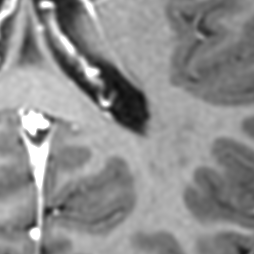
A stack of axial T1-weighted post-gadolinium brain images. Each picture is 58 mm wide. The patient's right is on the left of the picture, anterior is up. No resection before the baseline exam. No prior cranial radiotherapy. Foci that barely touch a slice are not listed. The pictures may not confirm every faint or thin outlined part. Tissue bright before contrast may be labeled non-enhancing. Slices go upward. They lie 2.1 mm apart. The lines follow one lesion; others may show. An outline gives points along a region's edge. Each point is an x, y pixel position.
Slice 1: the lesion has no outline here.
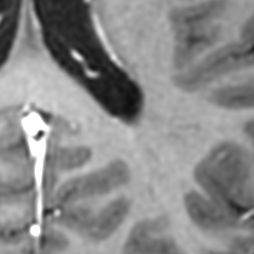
Slice 2: 8 × 5 mm, with a part labeled non-enhancing, outline (170, 144) (183, 156) (180, 171) (171, 171) (154, 153).
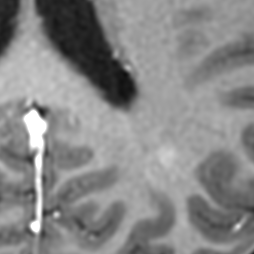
Slice 3: 9 × 5 mm, with a part labeled non-enhancing, outline (159, 139) (181, 151) (185, 163) (182, 169) (171, 170) (152, 154) (151, 148).
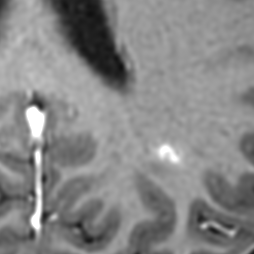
Slice 4: 8 × 5 mm, with a part labeled non-enhancing, outline (159, 141) (182, 147) (186, 163) (171, 168) (158, 160) (150, 148).
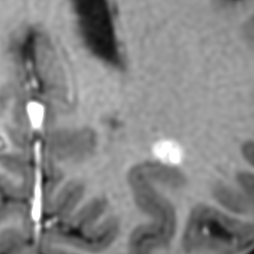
Slice 5: 8 × 6 mm, with a part labeled non-enhancing, outline (159, 139) (177, 139) (185, 149) (187, 158) (180, 167) (162, 164) (152, 154) (151, 148).
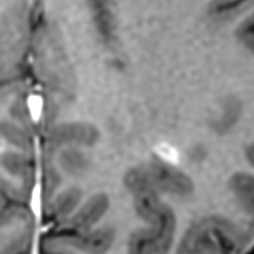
Slice 6: 7 × 5 mm, outline (162, 138) (182, 151) (181, 165) (169, 165) (155, 154) (153, 148).
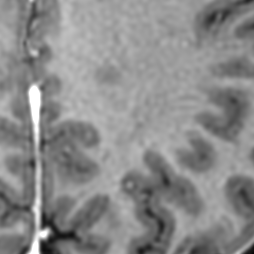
Slice 7: the lesion has no outline here.
- There is a lesion in the left parietal lobe.
- Overall size: 9 × 5 mm axially, 11 mm craniocaudally; volume 0.29 mL.
- The part labeled non-enhancing makes up 65% of its volume.